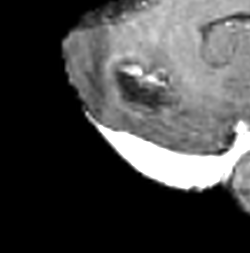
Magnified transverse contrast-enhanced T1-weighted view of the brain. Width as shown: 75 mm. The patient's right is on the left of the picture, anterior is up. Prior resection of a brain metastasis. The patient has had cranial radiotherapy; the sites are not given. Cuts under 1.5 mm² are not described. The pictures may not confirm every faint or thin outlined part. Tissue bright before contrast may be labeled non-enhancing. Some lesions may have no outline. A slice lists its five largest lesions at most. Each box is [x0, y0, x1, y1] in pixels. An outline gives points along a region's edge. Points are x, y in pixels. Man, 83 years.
There is a surgical cavity in the right cerebellar hemisphere, 23 × 17 mm on this slice. Position: box [109, 56, 179, 121]. There is enhancement along the surgical cavity in the right cerebellar hemisphere, measuring 21 × 10 mm in three parts. In the picture: parts at outline 136,48 142,54 151,58 148,68 140,58 126,57 123,62 117,63 111,69 107,69 109,56 116,50 121,53 132,53 and outline 135,65 139,65 143,76 149,76 152,72 155,72 156,77 159,80 164,81 165,84 170,87 170,91 166,93 164,86 157,86 153,81 143,81 140,78 136,79 and box [159, 69, 170, 76].